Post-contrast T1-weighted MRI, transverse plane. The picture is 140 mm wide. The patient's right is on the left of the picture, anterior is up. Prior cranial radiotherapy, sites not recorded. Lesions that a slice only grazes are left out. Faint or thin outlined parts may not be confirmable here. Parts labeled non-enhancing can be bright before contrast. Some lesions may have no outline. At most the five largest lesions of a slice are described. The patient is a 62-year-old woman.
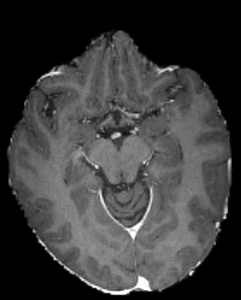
Findings: There is a sheet-like enhancing lesion on the right, measuring 61 mm from end to end in two parts.
Impression: Plaque-like enhancing deposit on the right.